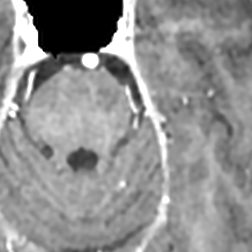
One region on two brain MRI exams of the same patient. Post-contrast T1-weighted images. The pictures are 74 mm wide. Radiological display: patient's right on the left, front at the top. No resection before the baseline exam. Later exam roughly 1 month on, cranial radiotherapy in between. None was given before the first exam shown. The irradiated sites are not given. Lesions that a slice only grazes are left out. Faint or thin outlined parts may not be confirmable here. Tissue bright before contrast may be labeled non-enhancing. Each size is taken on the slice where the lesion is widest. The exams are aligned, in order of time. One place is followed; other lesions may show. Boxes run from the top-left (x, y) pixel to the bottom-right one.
First exam: 3 mm, 0.007 mL, box (119, 179) to (126, 188).
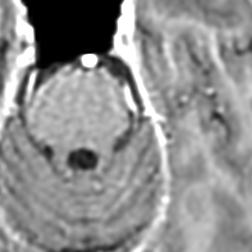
Second exam: no lesion outlined at this place.
- Target: a metastasis in the left medial cerebellum.
- On the second exam, it has no outline now; it measured 3 mm.